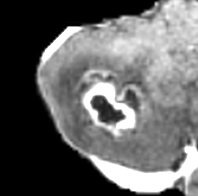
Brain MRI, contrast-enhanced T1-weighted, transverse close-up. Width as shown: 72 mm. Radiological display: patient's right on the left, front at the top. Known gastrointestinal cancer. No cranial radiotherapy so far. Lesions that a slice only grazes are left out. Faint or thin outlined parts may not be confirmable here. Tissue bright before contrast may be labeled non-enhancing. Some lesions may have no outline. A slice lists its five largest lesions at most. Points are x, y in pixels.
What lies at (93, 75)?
Enhancement along the surgical cavity in the right cerebellar hemisphere measures 30 × 12 mm in two parts.